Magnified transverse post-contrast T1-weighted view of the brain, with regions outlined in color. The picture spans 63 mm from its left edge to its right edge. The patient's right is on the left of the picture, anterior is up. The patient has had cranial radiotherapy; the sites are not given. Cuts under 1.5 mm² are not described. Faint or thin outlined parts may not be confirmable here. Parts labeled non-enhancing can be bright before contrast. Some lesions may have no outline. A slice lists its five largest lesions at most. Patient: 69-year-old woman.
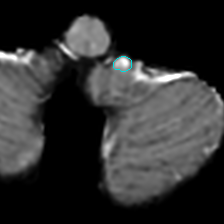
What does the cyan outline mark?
A metastasis, 5 × 4 mm, lies in the left medial cerebellum.